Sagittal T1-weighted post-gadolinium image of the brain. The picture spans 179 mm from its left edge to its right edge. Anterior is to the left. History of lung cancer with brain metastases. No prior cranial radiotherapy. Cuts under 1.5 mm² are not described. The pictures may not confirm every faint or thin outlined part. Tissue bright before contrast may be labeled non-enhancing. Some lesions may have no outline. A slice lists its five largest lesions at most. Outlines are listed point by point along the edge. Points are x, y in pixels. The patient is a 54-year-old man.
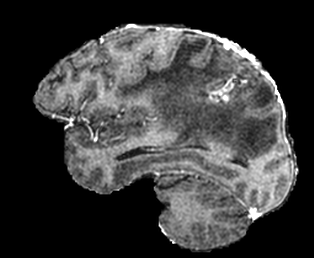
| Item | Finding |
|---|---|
| Cavity | in the right parietal lobe, 21 × 14 mm; outline (231, 86) (236, 86) (236, 100) (233, 103) (230, 113) (208, 110) (208, 99) (214, 96) (222, 97) (226, 93) (226, 90) |
| Lesion 1 | enhancement along the surgical cavity in the right parietal lobe, 24 × 9 mm in two parts; parts at outline (234, 74) (237, 81) (233, 82) (235, 86) (229, 88) (223, 97) (209, 98) (210, 91) (220, 88) and outline (240, 80) (247, 80) (248, 82) (246, 84) (242, 84) |